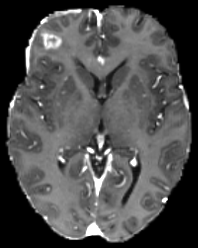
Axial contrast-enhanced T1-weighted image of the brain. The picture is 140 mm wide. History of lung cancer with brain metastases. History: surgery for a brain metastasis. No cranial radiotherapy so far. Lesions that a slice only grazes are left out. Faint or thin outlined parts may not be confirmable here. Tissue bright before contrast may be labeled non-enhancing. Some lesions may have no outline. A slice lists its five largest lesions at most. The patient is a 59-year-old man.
- Postoperative cavity in the right frontal lobe, 4 mm.
- Enhancement along the surgical cavity in the right frontal lobe measures 17 × 13 mm.